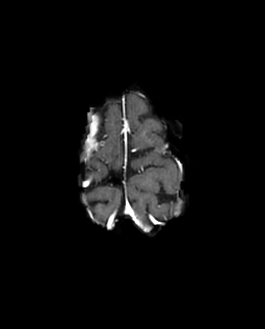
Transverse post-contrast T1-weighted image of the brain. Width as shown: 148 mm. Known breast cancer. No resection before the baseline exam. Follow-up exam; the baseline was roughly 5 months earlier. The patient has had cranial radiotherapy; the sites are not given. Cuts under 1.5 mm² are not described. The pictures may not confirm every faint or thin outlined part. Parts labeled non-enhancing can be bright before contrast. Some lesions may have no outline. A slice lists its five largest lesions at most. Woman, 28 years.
- There is a sheet-like enhancing lesion over the right frontal region, measuring 28 × 9 mm.